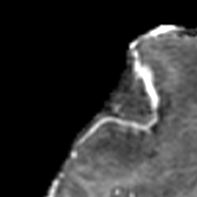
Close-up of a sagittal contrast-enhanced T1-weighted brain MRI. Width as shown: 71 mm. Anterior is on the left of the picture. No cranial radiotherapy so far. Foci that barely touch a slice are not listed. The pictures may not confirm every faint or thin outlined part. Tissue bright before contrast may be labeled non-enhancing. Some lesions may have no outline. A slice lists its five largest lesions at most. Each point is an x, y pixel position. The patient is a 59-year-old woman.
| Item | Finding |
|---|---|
| Cavity | in the left frontal lobe, 29 × 26 mm; (136, 106) |